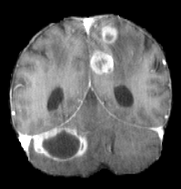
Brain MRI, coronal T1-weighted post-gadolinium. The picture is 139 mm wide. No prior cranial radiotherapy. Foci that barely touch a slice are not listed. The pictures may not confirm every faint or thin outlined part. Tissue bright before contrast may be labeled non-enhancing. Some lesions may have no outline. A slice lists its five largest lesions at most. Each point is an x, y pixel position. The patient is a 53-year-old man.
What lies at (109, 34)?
There is a centrally non-enhancing metastasis in the left frontoparietal region, measuring 16 × 14 mm. It is partly non-enhancing.
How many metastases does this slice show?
Three: 43 × 28 mm in the right posterior fossa, 22 × 20 mm in the left frontoparietal region and 16 × 14 mm in the left frontoparietal region.